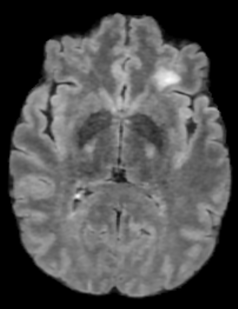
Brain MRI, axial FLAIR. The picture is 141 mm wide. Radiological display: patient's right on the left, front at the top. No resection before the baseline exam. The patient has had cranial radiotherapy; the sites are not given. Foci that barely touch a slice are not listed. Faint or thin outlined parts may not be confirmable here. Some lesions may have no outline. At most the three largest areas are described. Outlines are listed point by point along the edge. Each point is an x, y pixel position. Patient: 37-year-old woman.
Findings: A lesion of 4 mm in the left frontal lobe has surrounding bright signal, in keeping with edema, over 16 × 14 mm. Extent of the bright signal: outline (158, 67) (167, 67) (168, 69) (173, 69) (180, 75) (179, 83) (174, 86) (165, 87) (164, 89) (159, 90) (155, 82) (153, 81) (153, 74).
Impression: Perilesional edema.